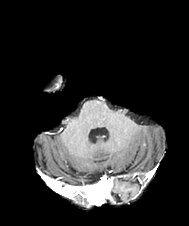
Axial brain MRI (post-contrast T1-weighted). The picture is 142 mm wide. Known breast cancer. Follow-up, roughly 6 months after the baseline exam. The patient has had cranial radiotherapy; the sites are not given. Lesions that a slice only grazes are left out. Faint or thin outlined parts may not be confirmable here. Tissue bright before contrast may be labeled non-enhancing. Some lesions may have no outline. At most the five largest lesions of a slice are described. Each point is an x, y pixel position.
In the left cerebellar hemisphere there is an enhancing lesion, 2 mm. Location in the picture: (144, 144).